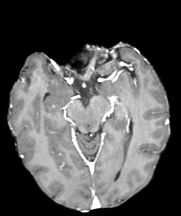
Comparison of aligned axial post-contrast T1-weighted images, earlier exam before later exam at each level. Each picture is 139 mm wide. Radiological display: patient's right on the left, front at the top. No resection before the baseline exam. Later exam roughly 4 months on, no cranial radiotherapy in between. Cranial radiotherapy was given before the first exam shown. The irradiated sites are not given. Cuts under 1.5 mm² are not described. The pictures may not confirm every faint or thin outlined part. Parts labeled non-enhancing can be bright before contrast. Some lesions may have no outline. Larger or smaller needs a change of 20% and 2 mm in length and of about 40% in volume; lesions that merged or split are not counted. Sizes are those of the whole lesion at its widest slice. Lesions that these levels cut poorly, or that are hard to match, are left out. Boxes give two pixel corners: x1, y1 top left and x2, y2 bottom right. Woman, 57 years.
Level 1, earlier: lesion in the right temporo-occipital region, 8 mm, faint, box x1=59 y1=162 x2=65 y2=170.
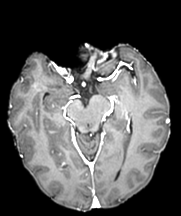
Level 1, later: the lesion in the right temporo-occipital region measures 8 mm against 8 mm before (volume 0.05 to 0.04 mL), box x1=61 y1=162 x2=66 y2=167.
{"outlined metastases": "1 earlier, 1 later", "their volume": "0.05 to 0.04 mL"}